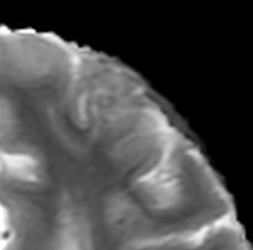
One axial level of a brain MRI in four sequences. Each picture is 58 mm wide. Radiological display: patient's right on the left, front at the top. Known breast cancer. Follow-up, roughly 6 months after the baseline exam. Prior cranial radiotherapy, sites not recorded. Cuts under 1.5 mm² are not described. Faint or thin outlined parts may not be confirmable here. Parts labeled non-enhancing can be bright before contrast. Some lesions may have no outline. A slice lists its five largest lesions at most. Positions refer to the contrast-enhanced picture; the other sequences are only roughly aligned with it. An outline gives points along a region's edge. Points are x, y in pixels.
T2-weighted image.
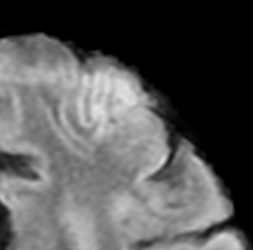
T2 FLAIR image.
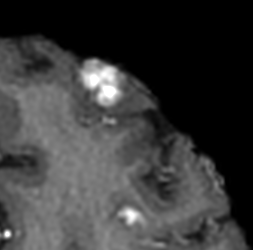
Post-contrast T1-weighted image.
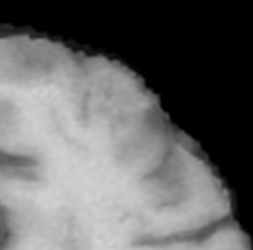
Pre-contrast T1-weighted image.
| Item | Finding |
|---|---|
| Lesion 1 | metastasis in the left frontal lobe, 12 × 9 mm, edema 16 × 14 mm; outline 85,66 114,66 121,74 121,101 109,109 94,102 79,81 |
| Lesion 2 | enhancing nodule in the left frontal lobe, 7 × 4 mm, edema 7 × 5 mm beside it; outline 125,204 146,215 146,230 116,218 |